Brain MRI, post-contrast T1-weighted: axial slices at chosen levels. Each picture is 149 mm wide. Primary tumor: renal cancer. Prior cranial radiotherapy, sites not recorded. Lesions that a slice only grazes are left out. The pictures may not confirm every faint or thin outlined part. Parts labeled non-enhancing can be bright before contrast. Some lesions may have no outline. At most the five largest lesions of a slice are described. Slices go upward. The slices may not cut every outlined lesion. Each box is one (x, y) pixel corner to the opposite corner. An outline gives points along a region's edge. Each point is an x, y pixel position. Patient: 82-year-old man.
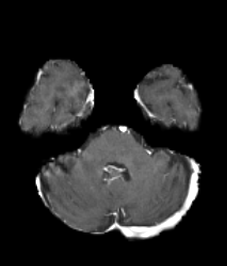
Slice 1: No metastasis is outlined at this level.
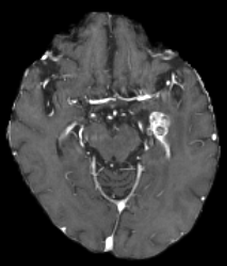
Slice 2: Enhancing mass in the left cerebral hemisphere, 21 × 16 mm.
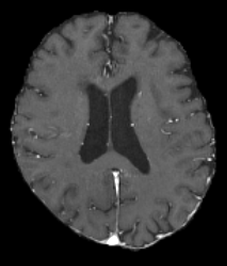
Slice 3: No metastasis is outlined at this level.
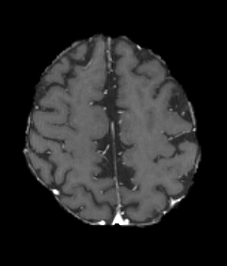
Slice 4: No metastasis is outlined at this level.
- A single metastasis is outlined in the left cerebral hemisphere: 21 × 16 mm, 1.9 mL.